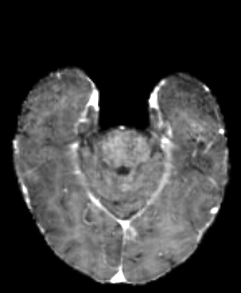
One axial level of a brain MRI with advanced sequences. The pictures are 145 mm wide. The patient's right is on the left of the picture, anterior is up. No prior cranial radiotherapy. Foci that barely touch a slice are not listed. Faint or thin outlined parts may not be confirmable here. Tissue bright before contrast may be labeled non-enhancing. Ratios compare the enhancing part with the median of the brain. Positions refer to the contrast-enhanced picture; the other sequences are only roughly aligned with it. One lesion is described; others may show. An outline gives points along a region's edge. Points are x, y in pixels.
T1-weighted post-gadolinium image.
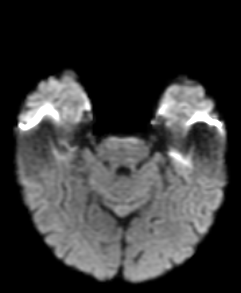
Diffusion-weighted image.
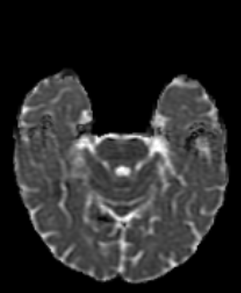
ADC map.
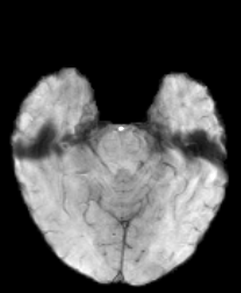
Susceptibility-weighted image.
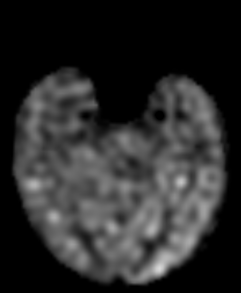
ASL perfusion image.
Near the tentorium on the left there is an enhancing lesion, 11 × 9 mm. It has a part labeled non-enhancing. Position: outline (126, 225) (131, 225) (137, 230) (136, 240) (129, 241) (124, 238). The ADC of the enhancing part is about 0.8 times that of brain. The ASL signal of the enhancing part is about 1.3 times that of brain.